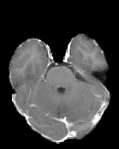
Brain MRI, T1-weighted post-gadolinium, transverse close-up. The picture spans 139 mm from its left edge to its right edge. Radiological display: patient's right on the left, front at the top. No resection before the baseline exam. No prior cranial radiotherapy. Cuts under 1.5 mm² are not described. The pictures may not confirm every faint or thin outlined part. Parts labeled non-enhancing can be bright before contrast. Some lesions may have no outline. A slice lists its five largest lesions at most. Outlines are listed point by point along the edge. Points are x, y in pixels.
Over the right cerebral hemisphere there is a thin, surface-based enhancing metastasis, 126 mm from end to end in five parts. Location in the picture: largest parts at outline 12,58 12,61 9,62 11,59 and outline 9,65 12,65 10,69 10,72 11,73 10,75 11,76 11,79 10,79 11,80 11,81 12,82 12,84 14,86 14,88 12,87 11,87 11,86 10,85 10,83 9,82 and (21, 112).